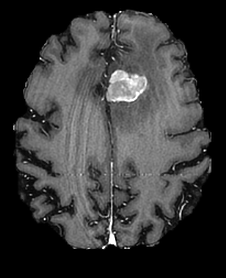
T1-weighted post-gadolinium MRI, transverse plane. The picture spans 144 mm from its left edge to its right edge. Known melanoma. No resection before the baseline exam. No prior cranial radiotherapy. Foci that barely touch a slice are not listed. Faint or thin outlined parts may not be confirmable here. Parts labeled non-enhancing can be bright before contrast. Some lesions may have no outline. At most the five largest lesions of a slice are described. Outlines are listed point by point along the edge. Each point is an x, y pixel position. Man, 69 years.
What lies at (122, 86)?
A metastasis in the left cerebral hemisphere measures 29 × 23 mm. It has a part labeled non-enhancing.
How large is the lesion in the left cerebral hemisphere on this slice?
About 29 × 23 mm.